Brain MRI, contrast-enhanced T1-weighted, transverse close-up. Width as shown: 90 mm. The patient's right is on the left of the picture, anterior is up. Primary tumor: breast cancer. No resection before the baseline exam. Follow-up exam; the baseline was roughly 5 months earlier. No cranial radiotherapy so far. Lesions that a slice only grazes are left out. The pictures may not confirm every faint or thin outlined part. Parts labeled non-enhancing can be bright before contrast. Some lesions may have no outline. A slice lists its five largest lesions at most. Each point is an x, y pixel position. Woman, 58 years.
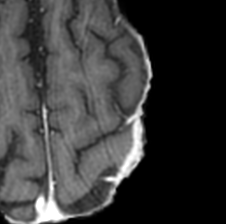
There is a plaque-like enhancing deposit over the left frontoparietal region, measuring 34 mm long and up to 5 mm thick. In the picture: (136, 153).